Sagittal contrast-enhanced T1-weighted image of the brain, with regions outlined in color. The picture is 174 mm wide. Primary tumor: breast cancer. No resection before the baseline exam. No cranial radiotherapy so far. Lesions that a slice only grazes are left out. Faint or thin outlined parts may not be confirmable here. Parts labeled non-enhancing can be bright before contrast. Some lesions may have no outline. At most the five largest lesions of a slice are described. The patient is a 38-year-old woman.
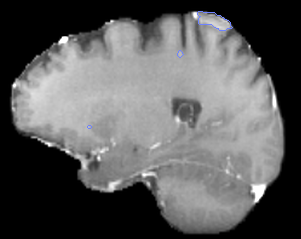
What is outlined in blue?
In the right deep gray matter there is a lesion, 2 mm. Its enhancement is faint at this level. There is a faint lesion in the right frontoparietal region, measuring 4 mm. Over the right frontoparietal region there is a thin, surface-based enhancing metastasis, 22 mm long and up to 7 mm thick.